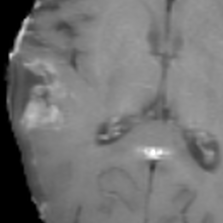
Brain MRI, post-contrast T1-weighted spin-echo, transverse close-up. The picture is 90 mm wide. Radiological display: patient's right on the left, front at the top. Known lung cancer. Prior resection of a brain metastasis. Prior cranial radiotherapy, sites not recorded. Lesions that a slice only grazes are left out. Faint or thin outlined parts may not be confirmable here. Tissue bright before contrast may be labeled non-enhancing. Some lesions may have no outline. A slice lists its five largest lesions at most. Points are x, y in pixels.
{"cavity": "in the right temporoparietal region, 30 × 21 mm; (39, 90)"}